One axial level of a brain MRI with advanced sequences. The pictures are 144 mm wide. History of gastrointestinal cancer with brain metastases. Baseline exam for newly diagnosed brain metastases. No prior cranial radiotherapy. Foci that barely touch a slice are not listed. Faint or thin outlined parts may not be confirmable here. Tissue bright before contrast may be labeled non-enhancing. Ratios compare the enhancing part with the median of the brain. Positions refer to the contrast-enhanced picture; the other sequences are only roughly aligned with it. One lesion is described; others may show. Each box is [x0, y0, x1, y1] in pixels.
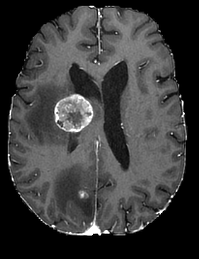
Contrast-enhanced T1-weighted image.
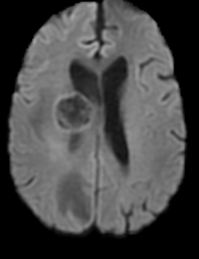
Diffusion-weighted image.
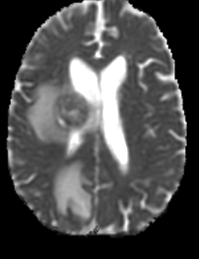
ADC map.
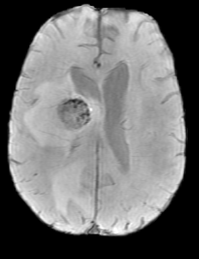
Susceptibility-weighted image.
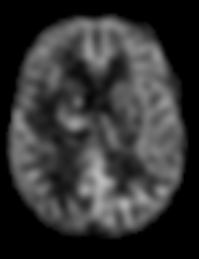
ASL perfusion image.
- An enhancing mass in the right cerebral hemisphere measures 30 × 28 mm. A rim of enhancement surrounds a non-enhancing core. In the picture: box [54, 94, 94, 133].
- The ADC of the enhancing part is about 1.4 times that of brain.
- The ASL signal of the enhancing part is about 0.9 times that of brain.